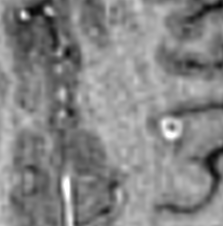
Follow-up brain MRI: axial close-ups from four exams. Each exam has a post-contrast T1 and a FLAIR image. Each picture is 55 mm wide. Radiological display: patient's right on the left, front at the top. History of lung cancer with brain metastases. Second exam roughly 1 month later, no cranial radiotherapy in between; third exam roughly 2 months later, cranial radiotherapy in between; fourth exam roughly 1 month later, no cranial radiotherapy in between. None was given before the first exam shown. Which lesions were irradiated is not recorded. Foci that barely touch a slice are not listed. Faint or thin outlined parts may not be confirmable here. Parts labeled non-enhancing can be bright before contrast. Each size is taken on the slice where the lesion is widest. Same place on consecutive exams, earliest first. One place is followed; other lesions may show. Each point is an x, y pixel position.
First exam: 7 × 6 mm, 0.11 mL, (171, 127).
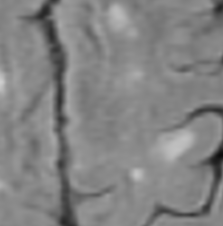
First exam, FLAIR: edema 11 × 7 mm at this level, 0.78 mL in all.
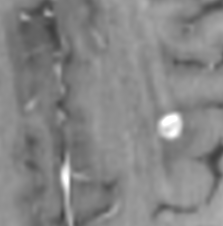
Second exam: 8 × 7 mm, 0.17 mL, (170, 125).
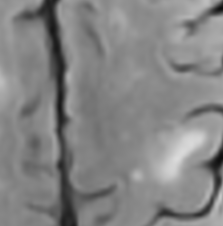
Second exam, FLAIR: edema 17 × 11 mm at this level, 1.5 mL in all.
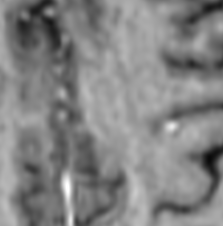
Third exam: 4 mm, 0.02 mL, (170, 125).
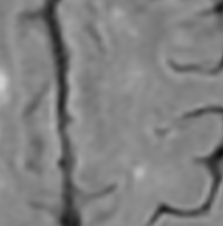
Third exam, FLAIR: no edema outlined at this level.
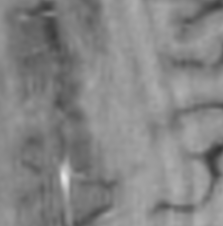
Fourth exam: no lesion outlined at this place.
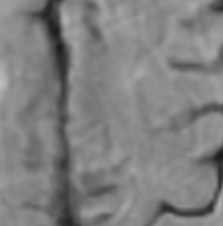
Fourth exam, FLAIR image.
Findings: The images follow a metastasis in the left frontal lobe. On the second exam, it measures 8 mm, previously 7 mm (volume 0.11 to 0.17 mL). On the third exam, it has shrunk from 8 to 4 mm (volume 0.17 to 0.02 mL). On the fourth exam, it has no outline now; it measured 4 mm.
Impression: Lesion in the left frontal lobe: no longer outlined.